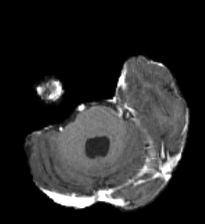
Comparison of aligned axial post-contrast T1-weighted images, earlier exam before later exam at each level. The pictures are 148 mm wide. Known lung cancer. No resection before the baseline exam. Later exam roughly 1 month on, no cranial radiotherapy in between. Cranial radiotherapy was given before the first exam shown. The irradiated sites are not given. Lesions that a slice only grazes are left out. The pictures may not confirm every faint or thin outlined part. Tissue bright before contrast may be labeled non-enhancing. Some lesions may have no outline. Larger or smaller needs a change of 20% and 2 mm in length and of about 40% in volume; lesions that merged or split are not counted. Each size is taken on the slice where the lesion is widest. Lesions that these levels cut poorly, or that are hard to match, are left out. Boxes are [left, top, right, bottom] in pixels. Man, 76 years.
Level 1, earlier: lesion in the left posterior fossa, 7 mm, box [117, 108, 123, 116].
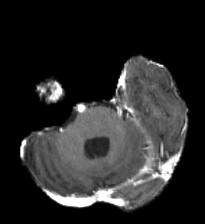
Level 1, later: the lesion in the left posterior fossa measures 6 mm, previously 7 mm (volume 0.03 to 0.04 mL), box [117, 110, 121, 116].
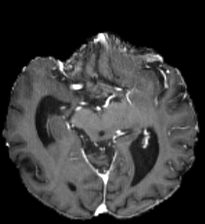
Level 2, earlier: lesion in the paramedian frontal region, 11 mm.
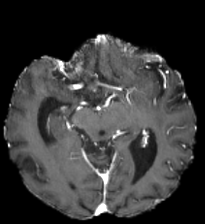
Level 2, later: the lesion in the paramedian frontal region measures 10 mm, previously 11 mm (volume 0.18 to 0.14 mL).
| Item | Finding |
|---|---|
| Outlined metastases | 2 earlier, 2 later |
| Their volume | 0.21 to 0.18 mL |